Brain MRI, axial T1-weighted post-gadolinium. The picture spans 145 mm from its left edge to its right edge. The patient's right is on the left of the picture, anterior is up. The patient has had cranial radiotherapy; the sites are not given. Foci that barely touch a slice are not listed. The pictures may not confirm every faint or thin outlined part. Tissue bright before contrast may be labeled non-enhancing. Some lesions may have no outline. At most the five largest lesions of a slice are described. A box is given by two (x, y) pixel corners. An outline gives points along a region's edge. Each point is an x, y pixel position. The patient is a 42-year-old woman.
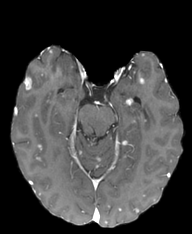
There is an enhancing metastasis in the right temporal lobe, measuring 12 × 8 mm. In the picture: outline (26, 76) (31, 76) (33, 81) (32, 88) (30, 91) (25, 90) (25, 85) (23, 82) (25, 80). There is a metastasis in the cerebellum near the midline, measuring 9 × 5 mm in two parts. Position: parts at outline (96, 157) (100, 157) (102, 160) (98, 162) (97, 160) (95, 159) and outline (96, 164) (99, 167) (95, 168). There is a metastasis in the left temporo-occipital region, measuring 5 mm. Location in the picture: box (122, 141)-(128, 145). There is an enhancing metastasis in the left temporal lobe, measuring 6 × 5 mm. Position: outline (131, 98) (133, 102) (130, 106) (126, 104) (126, 100). There is a metastasis in the left temporal lobe, measuring 5 × 4 mm. In the picture: outline (140, 78) (145, 80) (144, 84) (140, 83).